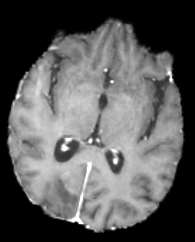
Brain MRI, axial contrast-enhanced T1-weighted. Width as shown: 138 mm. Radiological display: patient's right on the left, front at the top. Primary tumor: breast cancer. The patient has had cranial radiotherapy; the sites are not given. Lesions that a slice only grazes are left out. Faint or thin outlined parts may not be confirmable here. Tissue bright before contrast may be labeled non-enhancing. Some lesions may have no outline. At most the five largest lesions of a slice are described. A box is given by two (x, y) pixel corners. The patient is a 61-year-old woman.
{"cavity": "in the right parieto-occipital region, 26 × 22 mm; box (46, 191)-(80, 220)", "lesion 1": "enhancement along the surgical cavity in the right parieto-occipital region, 17 × 9 mm in two parts, faint; parts at box (63, 172)-(72, 176) and box (66, 189)-(76, 193)"}